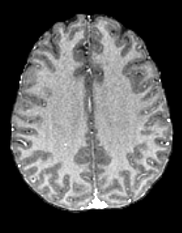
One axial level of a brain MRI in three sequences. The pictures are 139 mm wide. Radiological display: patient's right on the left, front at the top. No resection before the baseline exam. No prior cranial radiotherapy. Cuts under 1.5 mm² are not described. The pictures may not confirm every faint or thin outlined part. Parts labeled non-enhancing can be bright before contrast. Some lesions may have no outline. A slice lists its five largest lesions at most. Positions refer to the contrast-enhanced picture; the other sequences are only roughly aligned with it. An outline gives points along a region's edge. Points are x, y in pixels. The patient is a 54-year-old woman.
Post-contrast T1-weighted image.
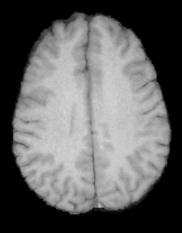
Pre-contrast T1-weighted image.
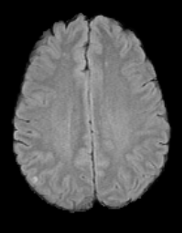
FLAIR image.
Findings: There is an enhancing nodule in the right parietal lobe, measuring 7 × 6 mm. Location in the picture: outline 30,175 34,175 34,176 37,178 37,181 36,181 35,183 31,183 31,182 28,180 28,177 29,177.
Impression: Metastasis in the right parietal lobe.